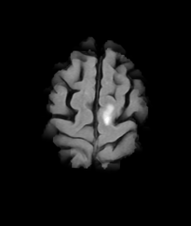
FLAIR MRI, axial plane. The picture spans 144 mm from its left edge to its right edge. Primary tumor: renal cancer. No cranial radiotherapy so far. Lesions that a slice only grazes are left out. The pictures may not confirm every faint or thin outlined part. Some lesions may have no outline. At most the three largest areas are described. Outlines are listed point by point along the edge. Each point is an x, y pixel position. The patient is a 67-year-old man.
- An area of bright signal 17 × 10 mm across, in keeping with edema, touches no outlined lesion on this slice. Extent of the bright signal: outline (106, 104) (112, 104) (115, 107) (114, 113) (112, 116) (111, 123) (108, 126) (103, 123) (101, 118) (101, 109).